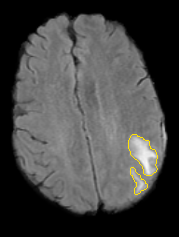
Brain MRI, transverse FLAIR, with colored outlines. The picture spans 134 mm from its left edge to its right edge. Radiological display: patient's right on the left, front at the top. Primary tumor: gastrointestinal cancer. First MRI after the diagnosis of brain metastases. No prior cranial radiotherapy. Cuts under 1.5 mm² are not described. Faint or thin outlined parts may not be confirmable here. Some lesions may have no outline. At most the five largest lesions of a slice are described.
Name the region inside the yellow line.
FLAIR-bright signal (edema or treatment change), covering 4.9 cm² of this slice.